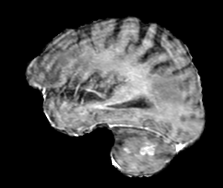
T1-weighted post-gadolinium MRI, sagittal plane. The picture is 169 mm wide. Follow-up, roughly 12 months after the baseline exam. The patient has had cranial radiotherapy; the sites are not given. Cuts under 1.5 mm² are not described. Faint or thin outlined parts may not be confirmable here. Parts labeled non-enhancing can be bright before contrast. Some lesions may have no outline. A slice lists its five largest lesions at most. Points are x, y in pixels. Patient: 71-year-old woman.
Two lesions are outlined on this slice. In the left cerebellar hemisphere there is an enhancing lesion, 11 × 5 mm in two parts. In the picture: parts at (127, 150) and (134, 153). An enhancing metastasis, 16 × 15 mm, lies in the left cerebellar hemisphere. Location in the picture: (148, 149).